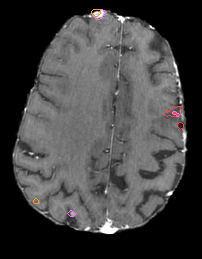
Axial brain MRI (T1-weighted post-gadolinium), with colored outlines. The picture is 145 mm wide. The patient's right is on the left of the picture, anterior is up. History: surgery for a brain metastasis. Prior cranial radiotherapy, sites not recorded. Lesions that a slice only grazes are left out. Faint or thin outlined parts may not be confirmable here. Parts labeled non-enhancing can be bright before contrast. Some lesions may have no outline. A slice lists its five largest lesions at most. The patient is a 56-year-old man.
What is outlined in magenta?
In the right parietal lobe there is a poorly enhancing lesion, 4 mm. An enhancing nodule in the right parietal lobe measures 5 × 4 mm. In the right frontal region there is a metastatic lesion, 10 × 7 mm. It has a part labeled non-enhancing. Enhancing tissue at the cavity margin, 5 mm, lies in the left frontal lobe. It is faint on this slice.
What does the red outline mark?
There is a surgical cavity in the left frontal lobe, 13 × 7 mm on this slice. There is a surgical cavity in the left frontal lobe, 4 mm on this slice.
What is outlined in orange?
The part labeled non-enhancing, 6 × 5 mm.